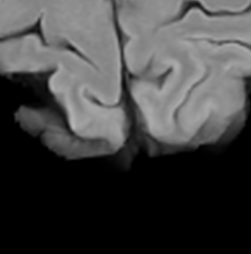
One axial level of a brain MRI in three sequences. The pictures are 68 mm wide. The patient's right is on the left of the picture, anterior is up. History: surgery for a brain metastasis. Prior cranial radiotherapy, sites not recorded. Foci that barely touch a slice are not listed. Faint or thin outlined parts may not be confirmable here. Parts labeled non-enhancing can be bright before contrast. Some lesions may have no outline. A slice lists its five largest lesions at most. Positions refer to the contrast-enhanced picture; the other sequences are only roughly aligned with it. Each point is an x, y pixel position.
FLAIR image.
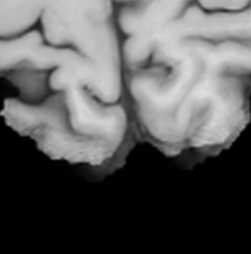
Pre-contrast T1-weighted image.
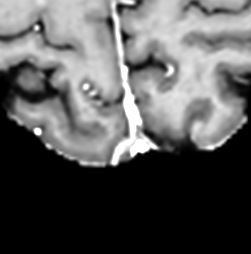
T1-weighted post-gadolinium image.
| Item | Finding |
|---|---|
| Lesion 1 | metastatic lesion in the left parietal lobe, 6 × 3 mm, no edema outlined; (196, 126) |